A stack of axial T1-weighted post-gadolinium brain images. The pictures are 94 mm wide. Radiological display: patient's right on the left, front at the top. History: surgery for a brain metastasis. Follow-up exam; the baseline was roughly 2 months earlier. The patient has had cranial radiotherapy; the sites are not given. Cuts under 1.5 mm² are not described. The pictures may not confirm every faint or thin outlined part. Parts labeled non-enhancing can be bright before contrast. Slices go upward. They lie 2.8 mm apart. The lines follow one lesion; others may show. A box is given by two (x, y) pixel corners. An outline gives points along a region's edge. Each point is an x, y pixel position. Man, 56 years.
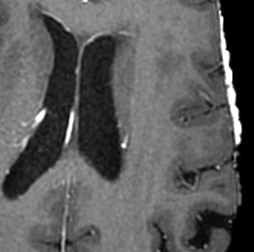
Slice 1: the lesion has no outline here.
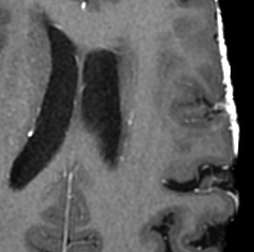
Slice 2: 12 × 5 mm in two parts, parts at box (210, 123)-(217, 132) and box (213, 102)-(227, 109).
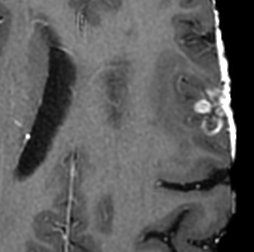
Slice 3: 18 mm long and up to 5 mm thick, box (193, 88)-(225, 136).
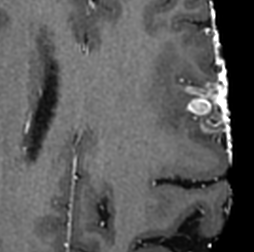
Slice 4: 21 × 17 mm, box (185, 83)-(225, 134).
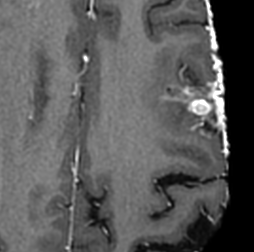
Slice 5: 24 mm long and up to 9 mm thick, outline (206, 83) (217, 83) (217, 88) (221, 91) (223, 99) (221, 122) (217, 126) (187, 111) (187, 106) (182, 102) (161, 100) (160, 97) (177, 96) (185, 86) (191, 86) (194, 90) (199, 90) (206, 95) (209, 91).
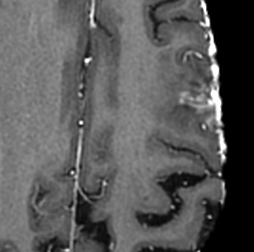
Slice 6: 18 × 14 mm in three parts, parts at box (179, 90)-(194, 103) and box (191, 87)-(219, 113) and box (206, 115)-(215, 130).
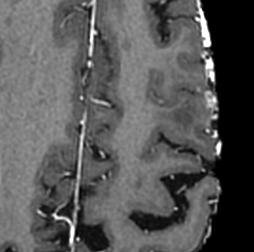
Slice 7: 7 × 4 mm, box (206, 90)-(213, 109).
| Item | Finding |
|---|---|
| Lesion | enhancing tissue at the cavity margin in the left frontal lobe |
| Size | 24 mm in the axial plane and 15 mm in height, 1.4 mL |